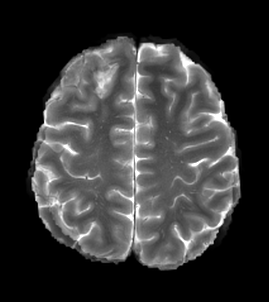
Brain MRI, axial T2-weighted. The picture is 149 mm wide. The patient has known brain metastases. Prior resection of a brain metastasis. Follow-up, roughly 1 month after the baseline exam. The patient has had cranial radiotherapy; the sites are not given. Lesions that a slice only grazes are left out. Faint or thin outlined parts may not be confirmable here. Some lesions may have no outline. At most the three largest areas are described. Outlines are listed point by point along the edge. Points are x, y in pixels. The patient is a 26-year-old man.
The surgical cavity in the right frontal lobe is bordered by 19 × 9 mm of bright signal, edema or treatment change. Extent of the bright signal: outline 117,66 119,66 119,72 116,77 116,80 110,89 109,93 102,97 103,91 101,89 95,87 95,83 100,87 101,87 103,84 103,81 105,79 110,78 115,73.